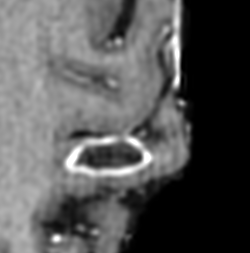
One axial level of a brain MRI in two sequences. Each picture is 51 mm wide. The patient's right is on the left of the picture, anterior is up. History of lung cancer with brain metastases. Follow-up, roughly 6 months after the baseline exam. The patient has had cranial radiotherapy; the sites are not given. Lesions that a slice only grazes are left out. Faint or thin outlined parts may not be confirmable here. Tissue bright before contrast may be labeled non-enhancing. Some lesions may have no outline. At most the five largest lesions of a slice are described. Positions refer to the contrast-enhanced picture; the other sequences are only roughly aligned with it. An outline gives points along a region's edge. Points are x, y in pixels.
T1-weighted post-gadolinium image.
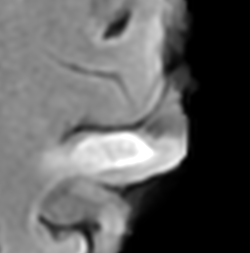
FLAIR image.
There is a metastasis in the left frontoparietal region, measuring 19 × 10 mm. It is ring-enhancing. Edema of 11 × 11 mm is outlined next to it on this slice. Position: outline (110, 132) (127, 132) (143, 140) (155, 156) (153, 164) (144, 173) (107, 177) (100, 183) (67, 171) (67, 154) (78, 139) (102, 139).